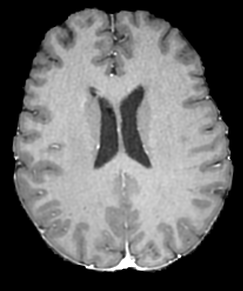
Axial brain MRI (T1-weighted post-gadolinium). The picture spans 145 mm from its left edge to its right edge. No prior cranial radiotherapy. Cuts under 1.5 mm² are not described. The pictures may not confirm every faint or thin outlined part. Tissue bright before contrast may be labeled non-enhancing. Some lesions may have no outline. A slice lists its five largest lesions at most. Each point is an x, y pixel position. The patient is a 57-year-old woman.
- A plaque-like enhancing deposit, 48 mm from end to end in two parts, lies over the right parieto-occipital region. Position: parts at (64, 255) and (90, 267).
- There is a sheet-like enhancing lesion over the left parieto-occipital region, measuring 61 mm from end to end in three parts. In the picture: parts at (164, 265) and (194, 247) and (209, 227).
- A poorly enhancing lesion at the surface of the left parietal region measures 2 mm. Position: (231, 180).